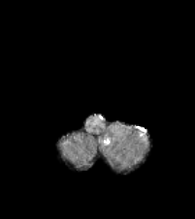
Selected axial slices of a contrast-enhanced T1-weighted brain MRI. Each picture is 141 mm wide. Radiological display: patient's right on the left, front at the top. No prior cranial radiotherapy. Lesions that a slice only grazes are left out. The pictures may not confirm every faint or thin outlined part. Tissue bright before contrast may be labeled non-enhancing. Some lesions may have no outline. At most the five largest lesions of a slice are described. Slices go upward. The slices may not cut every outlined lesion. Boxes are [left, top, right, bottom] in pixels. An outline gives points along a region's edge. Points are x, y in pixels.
Slice 1: Metastasis in the left medial cerebellum, 7 × 6 mm.
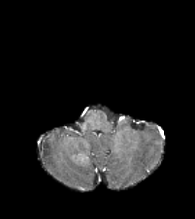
Slice 2: Metastatic lesion in the right cerebellar hemisphere, 14 × 10 mm.
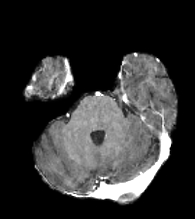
Slice 3: No metastasis recorded here.
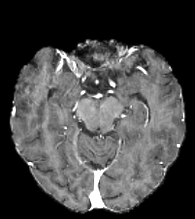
Slice 4: No metastasis recorded here.
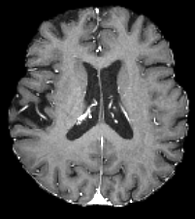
Slice 5: No metastasis recorded here.
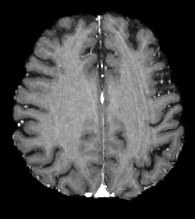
Slice 6: No metastasis recorded here.
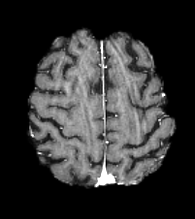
Slice 7: No lesion marked on this slice.
Two metastases are outlined on this exam, with a total volume of 0.74 mL. The largest by volume lies in the right cerebellar hemisphere and measures 14 × 10 mm.